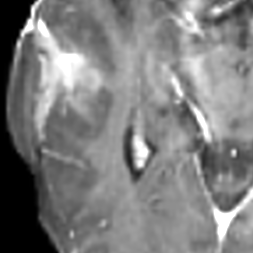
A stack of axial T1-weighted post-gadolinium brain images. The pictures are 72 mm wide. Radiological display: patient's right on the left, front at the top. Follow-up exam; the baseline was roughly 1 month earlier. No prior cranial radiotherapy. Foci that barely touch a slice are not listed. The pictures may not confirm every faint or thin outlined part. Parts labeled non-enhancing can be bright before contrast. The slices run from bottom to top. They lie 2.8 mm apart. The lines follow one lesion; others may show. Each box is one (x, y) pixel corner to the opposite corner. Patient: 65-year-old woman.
Slice 1: the lesion has no outline here.
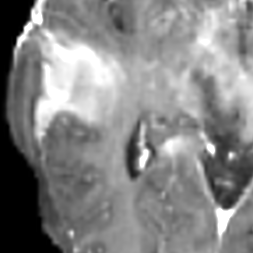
Slice 2: 9 × 6 mm, box (157, 135) to (187, 158).
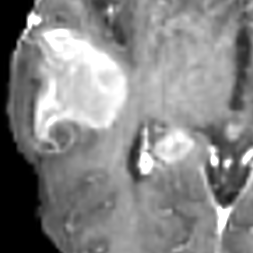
Slice 3: 14 × 10 mm, box (150, 128) to (195, 163).
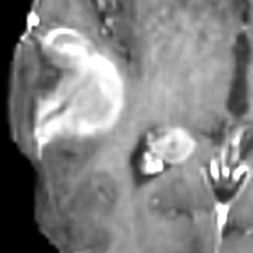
Slice 4: 16 × 11 mm, box (147, 125) to (197, 167).
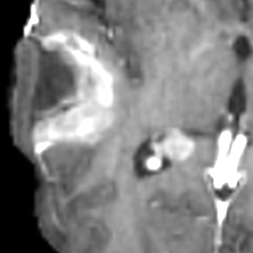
Slice 5: 14 × 10 mm, box (150, 128) to (197, 163).
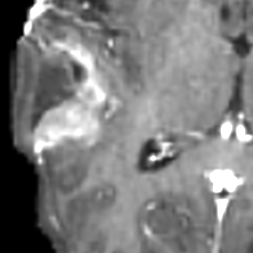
Slice 6: 3 mm, box (162, 143) to (170, 153).
- The images show a metastasis in the right cerebral hemisphere.
- It measures 16 × 11 mm in the axial plane and 13 mm in total height, with a volume of 0.94 mL.